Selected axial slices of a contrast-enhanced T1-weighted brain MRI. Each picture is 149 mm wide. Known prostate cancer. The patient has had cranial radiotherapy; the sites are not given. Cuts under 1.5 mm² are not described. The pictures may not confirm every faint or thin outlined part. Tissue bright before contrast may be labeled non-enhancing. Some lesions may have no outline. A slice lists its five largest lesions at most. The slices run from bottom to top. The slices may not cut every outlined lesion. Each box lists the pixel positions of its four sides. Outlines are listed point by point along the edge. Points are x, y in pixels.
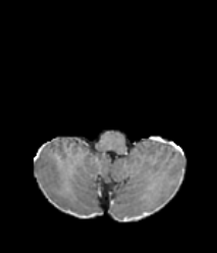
Slice 1: Enhancing metastasis at the surface of the right cerebellar hemisphere, 3 mm, (35, 156); sheet-like enhancing lesion over the right cerebellar hemisphere, 47 mm from end to end in three parts, parts at (42, 189) and (49, 198) and (98, 213); sheet-like enhancing lesion over the left cerebellar hemisphere, 63 mm from end to end in three parts, parts at (113, 215) and (183, 172) and (184, 165).
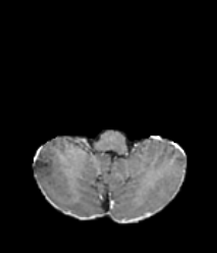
Slice 2: Enhancing metastasis at the surface of the right cerebellar hemisphere, 2 mm, (35, 153); plaque-like enhancing deposit over the right cerebellar hemisphere, 48 mm from end to end in three parts, parts at (42, 191) and (48, 198) and (69, 214); plaque-like enhancing deposit over the left cerebellar hemisphere, 60 mm long and up to 4 mm thick, (183, 174).
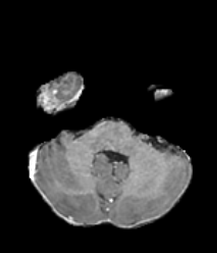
Slice 3: Plaque-like enhancing deposit on both sides of the midline, 23 × 21 mm, (47, 99); thin, surface-based enhancing metastasis over the right cerebellar hemisphere, 49 mm from end to end in three parts, parts at (41, 192) and (70, 220) and (99, 221); plaque-like enhancing deposit over the left cerebellar hemisphere, 57 mm from end to end in three parts, parts at (120, 225) and (166, 210) and (183, 191).
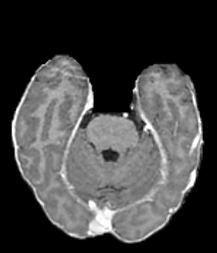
Slice 4: Sheet-like enhancing lesion on both sides of the midline, 141 mm from end to end in eight parts, largest parts at (54, 220) and (166, 221) and (193, 91).
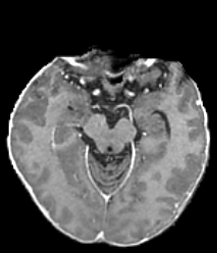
Slice 5: Sheet-like enhancing lesion on both sides of the midline, 141 mm from end to end in three parts, parts at (19, 172) and (133, 244) and (178, 207).
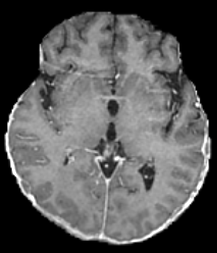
Slice 6: Sheet-like enhancing lesion on both sides of the midline, 143 mm from end to end in three parts, parts at (60, 222) and (191, 82) and (198, 104).
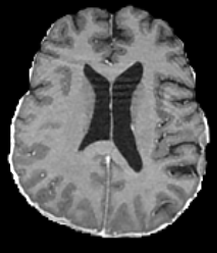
Slice 7: Sheet-like enhancing lesion on both sides of the midline, 147 mm from end to end in four parts, largest parts at (18, 180) and (30, 72) and (205, 138); faint lesion in the paramedian parieto-occipital region, 2 mm, (103, 236).
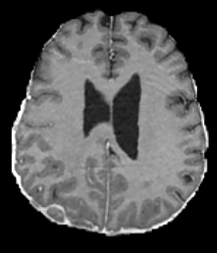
Slice 8: Sheet-like enhancing lesion on both sides of the midline, 141 mm from end to end in four parts, largest parts at (45, 208) and (124, 230) and (200, 113); thin, surface-based enhancing metastasis over the left frontal region, 16 mm long and up to 3 mm thick, (193, 81).
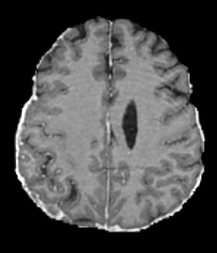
Slice 9: Sheet-like enhancing lesion on both sides of the midline, 143 mm from end to end in seven parts, largest parts at (51, 209) and (153, 220) and (200, 130).
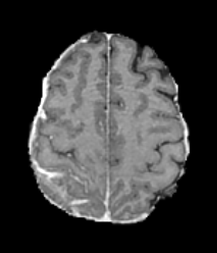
Slice 10: Sheet-like enhancing lesion on both sides of the midline, 133 mm from end to end in seven parts, largest parts at (34, 133) and (51, 184) and (187, 145).
Findings: Outlined metastases on these slices: seven. The largest by volume lies on both sides of the midline and measures 143 × 139 mm.
Impression: Multiple brain metastases.